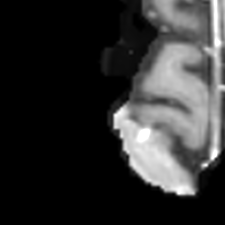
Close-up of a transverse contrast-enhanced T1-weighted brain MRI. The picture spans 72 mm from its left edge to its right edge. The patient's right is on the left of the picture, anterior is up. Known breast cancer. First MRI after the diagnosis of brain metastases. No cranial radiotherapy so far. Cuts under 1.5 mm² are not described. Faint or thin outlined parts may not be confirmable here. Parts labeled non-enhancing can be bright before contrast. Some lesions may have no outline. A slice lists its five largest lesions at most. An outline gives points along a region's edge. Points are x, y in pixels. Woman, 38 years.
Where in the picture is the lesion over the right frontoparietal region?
Outline 124,105 128,109 123,118 138,123 139,137 148,137 152,127 166,136 167,149 179,160 193,184 199,189 198,193 194,195 168,193 163,188 145,182 134,171 127,154 122,149 120,131 113,124 116,110.
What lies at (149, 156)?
Over the right frontoparietal region there is a sheet-like enhancing lesion, 37 × 15 mm.
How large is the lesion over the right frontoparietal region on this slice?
About 37 × 15 mm.